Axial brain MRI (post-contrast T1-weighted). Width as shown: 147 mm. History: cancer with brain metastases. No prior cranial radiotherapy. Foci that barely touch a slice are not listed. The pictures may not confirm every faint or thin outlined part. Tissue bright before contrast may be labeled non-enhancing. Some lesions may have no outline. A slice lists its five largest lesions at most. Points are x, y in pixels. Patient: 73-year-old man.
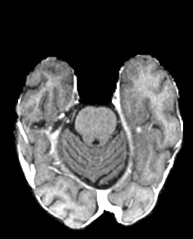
{"lesion 1": "metastasis in the left temporal lobe, 5 mm; (138, 129)"}